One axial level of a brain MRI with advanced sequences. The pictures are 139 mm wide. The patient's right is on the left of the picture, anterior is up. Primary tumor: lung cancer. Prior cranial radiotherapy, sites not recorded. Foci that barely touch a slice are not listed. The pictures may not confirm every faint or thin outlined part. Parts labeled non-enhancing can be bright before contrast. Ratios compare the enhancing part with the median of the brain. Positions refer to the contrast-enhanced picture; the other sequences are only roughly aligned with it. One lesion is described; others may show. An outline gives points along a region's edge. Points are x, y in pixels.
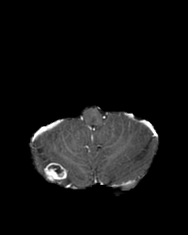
Post-contrast T1-weighted image.
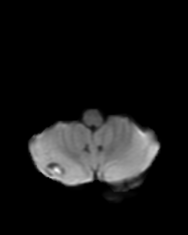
Diffusion-weighted image.
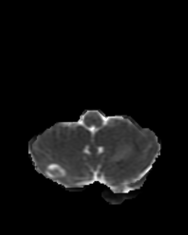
ADC map.
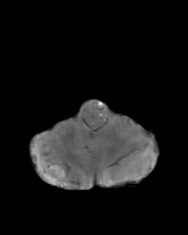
Susceptibility-weighted image.
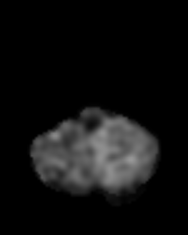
Arterial spin labeling perfusion image.
A metastatic lesion in the right cerebellar hemisphere measures 18 × 16 mm. A non-enhancing core lies within it. In the picture: outline (50, 162) (57, 162) (64, 166) (68, 176) (64, 180) (49, 182) (46, 180) (44, 169). The ADC of the enhancing part is about 1.2 times that of brain. The ASL signal of the enhancing part is about 0.7 times that of brain.